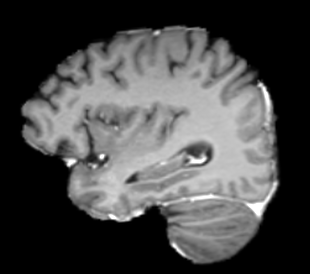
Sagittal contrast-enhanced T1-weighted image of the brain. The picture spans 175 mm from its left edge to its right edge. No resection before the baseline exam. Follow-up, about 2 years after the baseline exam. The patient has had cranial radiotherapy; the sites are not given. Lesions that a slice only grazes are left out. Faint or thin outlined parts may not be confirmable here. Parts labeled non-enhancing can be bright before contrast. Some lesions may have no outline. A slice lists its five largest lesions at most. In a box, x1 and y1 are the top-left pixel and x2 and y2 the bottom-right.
Findings: A plaque-like enhancing deposit over the right cerebral hemisphere measures 114 mm from end to end in two parts. Location in the picture: parts at box x1=115 y1=210 x2=142 y2=222 and box x1=260 y1=82 x2=277 y2=132. A plaque-like enhancing deposit over the right frontal region measures 14 mm long and up to 3 mm thick. It is faint on this slice. Position: box x1=116 y1=29 x2=140 y2=36. A sheet-like enhancing lesion over the right frontoparietal region measures 24 mm long and up to 2 mm thick. Its enhancement is faint at this level. In the picture: box x1=164 y1=25 x2=206 y2=32.
Impression: Multiple brain metastases.